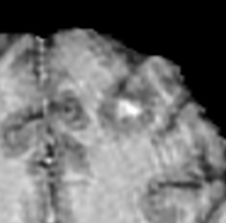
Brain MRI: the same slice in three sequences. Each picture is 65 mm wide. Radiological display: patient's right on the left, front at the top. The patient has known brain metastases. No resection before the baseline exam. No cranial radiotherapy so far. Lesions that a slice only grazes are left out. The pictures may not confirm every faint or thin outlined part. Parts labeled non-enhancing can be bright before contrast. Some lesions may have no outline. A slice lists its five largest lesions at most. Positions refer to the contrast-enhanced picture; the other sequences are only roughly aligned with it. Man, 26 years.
Contrast-enhanced T1-weighted image.
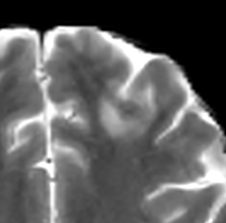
T2-weighted image.
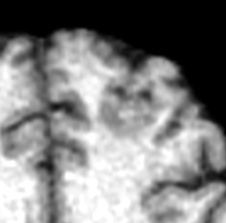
Pre-contrast T1-weighted image.
An enhancing metastasis in the left frontal lobe measures 8 × 7 mm. Bright T2/FLAIR signal (edema) of 16 × 14 mm surrounds it.